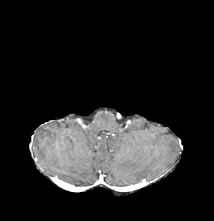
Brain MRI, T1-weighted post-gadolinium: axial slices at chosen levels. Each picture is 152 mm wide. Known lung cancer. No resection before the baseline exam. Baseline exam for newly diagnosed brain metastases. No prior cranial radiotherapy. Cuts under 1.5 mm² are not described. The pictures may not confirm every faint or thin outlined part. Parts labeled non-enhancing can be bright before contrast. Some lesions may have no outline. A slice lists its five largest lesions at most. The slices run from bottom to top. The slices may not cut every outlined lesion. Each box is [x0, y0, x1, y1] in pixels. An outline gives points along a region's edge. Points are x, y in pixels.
Slice 1: No metastasis recorded here.
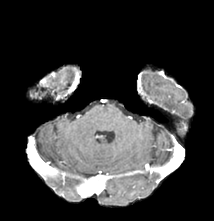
Slice 2: Lesion in the left temporal region, 3 mm, (169, 96).
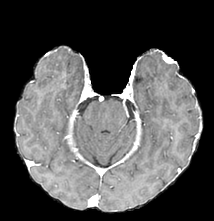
Slice 3: Plaque-like enhancing deposit over the left temporal region, 12 × 6 mm, (169, 60).
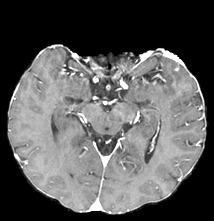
Slice 4: Sheet-like enhancing lesion over the left temporal region, 26 mm long and up to 4 mm thick, (170, 55).
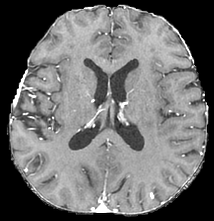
Slice 5: Enhancing metastasis in the left parieto-occipital region, 6 × 4 mm, (152, 196).
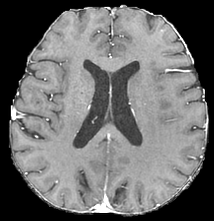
Slice 6: Enhancing nodule in the left frontal lobe, 2 mm, (161, 30).
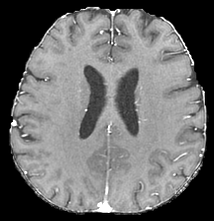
Slice 7: No metastasis is outlined at this level.
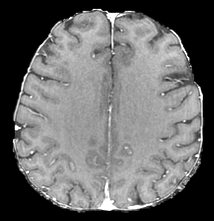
Slice 8: Enhancing nodule in the left parieto-occipital region, 4 mm, (129, 199).
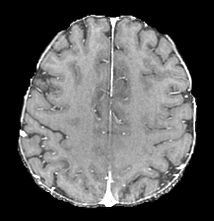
Slice 9: Enhancing nodule in the left parietal lobe, 3 mm, (124, 185).
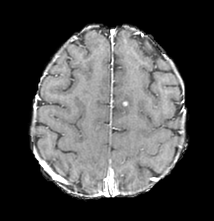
Slice 10: Metastasis in the left frontal lobe, 6 × 5 mm, (125, 103).
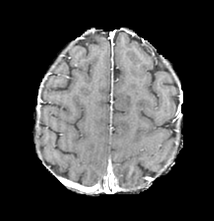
Slice 11: Enhancing metastasis in the right frontal lobe, 3 mm, (76, 65); poorly enhancing lesion in the left frontal lobe, 2 mm, (125, 103).
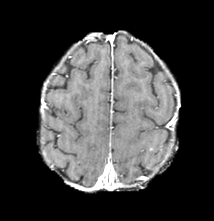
Slice 12: Metastasis in the left frontoparietal region, 3 mm, (150, 149).
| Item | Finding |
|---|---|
| Metastases | 9, total 1.5 mL |
| Largest by volume | 26 × 6 mm over the left temporal region |